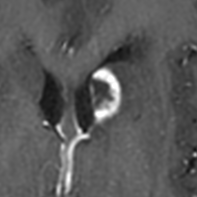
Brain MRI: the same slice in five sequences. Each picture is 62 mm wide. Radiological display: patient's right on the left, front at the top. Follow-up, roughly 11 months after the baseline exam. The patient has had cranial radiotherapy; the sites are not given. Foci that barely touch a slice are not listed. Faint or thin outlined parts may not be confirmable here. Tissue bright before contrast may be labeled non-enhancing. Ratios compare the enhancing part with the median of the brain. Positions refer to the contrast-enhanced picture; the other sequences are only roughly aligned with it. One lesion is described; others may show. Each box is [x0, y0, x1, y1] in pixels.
T1-weighted post-gadolinium image.
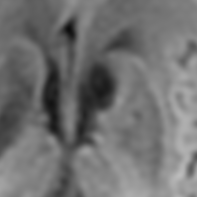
Diffusion-weighted image.
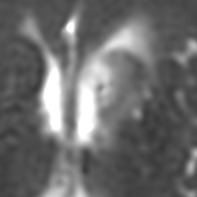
ADC map.
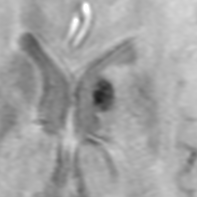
Susceptibility-weighted image.
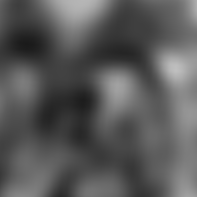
Arterial spin labeling perfusion image.
There is a metastatic lesion in the left deep gray matter, measuring 18 × 10 mm. A rim of enhancement surrounds a non-enhancing core. In the picture: box [90, 66, 121, 124]. The ADC of the enhancing part is about 1.7 times that of brain. The ASL signal of the enhancing part is about 1.1 times that of brain.